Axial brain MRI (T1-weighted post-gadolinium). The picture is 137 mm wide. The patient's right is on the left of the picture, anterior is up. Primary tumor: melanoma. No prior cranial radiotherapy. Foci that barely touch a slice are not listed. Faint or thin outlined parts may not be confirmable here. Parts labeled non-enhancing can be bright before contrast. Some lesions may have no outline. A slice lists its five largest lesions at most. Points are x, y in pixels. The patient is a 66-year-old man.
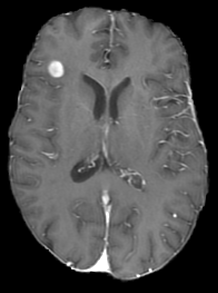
In the right frontal lobe there is a metastatic lesion, 14 × 12 mm. In the picture: (55, 69).